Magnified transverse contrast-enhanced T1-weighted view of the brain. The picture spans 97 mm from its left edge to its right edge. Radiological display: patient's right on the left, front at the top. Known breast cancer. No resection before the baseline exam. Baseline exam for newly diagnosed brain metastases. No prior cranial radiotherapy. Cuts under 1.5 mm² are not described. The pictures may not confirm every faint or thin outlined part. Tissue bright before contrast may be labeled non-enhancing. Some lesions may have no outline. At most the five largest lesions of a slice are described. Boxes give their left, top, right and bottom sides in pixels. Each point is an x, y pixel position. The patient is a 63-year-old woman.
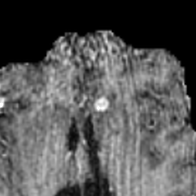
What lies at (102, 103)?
An enhancing nodule, 8 × 7 mm, lies in the left cerebral hemisphere.
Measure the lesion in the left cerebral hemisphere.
About 8 × 7 mm.
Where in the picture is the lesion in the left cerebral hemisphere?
Box left=95, top=97, right=109, bottom=112.